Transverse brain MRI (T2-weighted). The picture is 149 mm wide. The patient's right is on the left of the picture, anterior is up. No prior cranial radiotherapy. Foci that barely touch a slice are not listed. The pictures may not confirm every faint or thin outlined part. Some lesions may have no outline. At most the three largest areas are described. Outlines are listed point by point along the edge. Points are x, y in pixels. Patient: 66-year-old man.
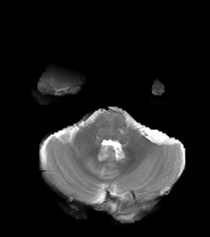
{"edema 1": "29 × 20 mm near the tentorium on the right; outline 94,138 97,138 100,141 100,145 93,150 96,159 100,165 103,163 107,164 106,171 103,175 95,175 92,170 86,167 84,162 85,159 83,157 78,156 73,146 83,146 88,144", "edema 2": "25 × 18 mm; outline 115,199 121,200 120,206 116,214 117,216 120,215 122,213 128,213 133,210 139,210 138,221 132,225 114,225 113,224 114,218 108,217 107,210 108,209 108,202 112,202", "edema 3": "17 × 11 mm in the right temporal lobe; outline 43,76 55,78 55,86 52,89 46,88 40,96 34,91 34,85"}